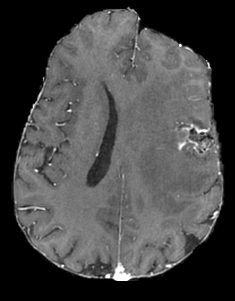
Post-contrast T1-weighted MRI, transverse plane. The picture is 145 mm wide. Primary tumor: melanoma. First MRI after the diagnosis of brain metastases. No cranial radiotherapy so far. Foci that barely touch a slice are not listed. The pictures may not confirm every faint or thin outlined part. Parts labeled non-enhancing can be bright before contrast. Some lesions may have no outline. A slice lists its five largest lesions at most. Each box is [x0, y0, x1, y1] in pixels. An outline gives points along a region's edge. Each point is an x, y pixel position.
{"cavity": "in the left frontal lobe, 26 × 19 mm; outline 192,122 213,132 211,148 202,157 190,152 185,143 179,143 174,129 180,123", "lesion 1": "enhancing tissue at the cavity margin in the left frontal lobe, 6 × 5 mm; outline 178,143 186,143 186,146 179,151", "lesion 2": "enhancing tissue at the cavity margin in the left frontal lobe, 2 mm; box [206, 148, 208, 151]"}